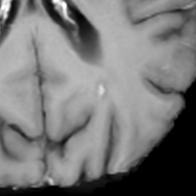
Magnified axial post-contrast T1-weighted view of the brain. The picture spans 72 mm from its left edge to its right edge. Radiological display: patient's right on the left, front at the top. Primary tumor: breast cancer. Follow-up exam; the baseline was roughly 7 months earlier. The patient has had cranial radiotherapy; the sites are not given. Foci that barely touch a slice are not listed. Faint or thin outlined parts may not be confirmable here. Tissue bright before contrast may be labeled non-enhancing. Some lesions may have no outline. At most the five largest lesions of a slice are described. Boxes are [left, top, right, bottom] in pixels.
{"lesion 1": "poorly enhancing lesion in the left parietal lobe, 4 mm; box [97, 85, 105, 95]"}